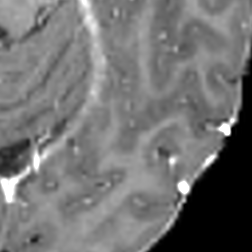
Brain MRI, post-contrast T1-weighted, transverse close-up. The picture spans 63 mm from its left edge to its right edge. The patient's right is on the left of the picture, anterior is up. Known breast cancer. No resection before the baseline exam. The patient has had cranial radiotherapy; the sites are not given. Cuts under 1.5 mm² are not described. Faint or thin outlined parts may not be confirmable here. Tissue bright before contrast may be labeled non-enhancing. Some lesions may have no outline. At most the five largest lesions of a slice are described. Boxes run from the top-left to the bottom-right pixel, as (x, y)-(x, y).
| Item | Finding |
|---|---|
| Lesion 1 | enhancing nodule in the left temporo-occipital region, 3 mm; box (167, 155)-(178, 166) |